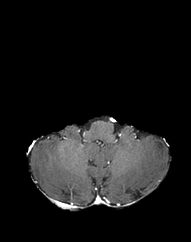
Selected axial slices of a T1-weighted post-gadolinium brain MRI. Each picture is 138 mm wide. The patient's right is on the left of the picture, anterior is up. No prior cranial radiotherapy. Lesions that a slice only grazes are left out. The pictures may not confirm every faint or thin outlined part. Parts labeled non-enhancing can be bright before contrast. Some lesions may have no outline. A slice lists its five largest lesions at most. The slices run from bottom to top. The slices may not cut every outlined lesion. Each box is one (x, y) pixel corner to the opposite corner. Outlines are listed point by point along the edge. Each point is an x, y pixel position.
Slice 1: No metastasis recorded here.
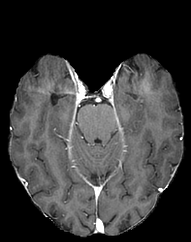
Slice 2: No metastasis is outlined at this level.
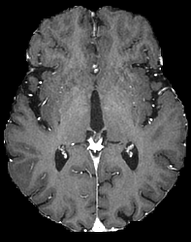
Slice 3: No metastasis recorded here.
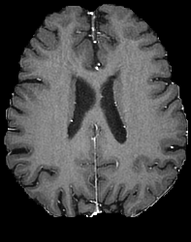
Slice 4: No lesion marked on this slice.
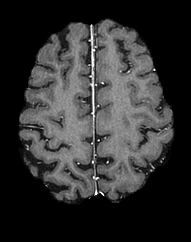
Slice 5: No metastasis recorded here.
- No enhancing metastasis is recorded on this study.